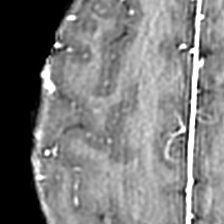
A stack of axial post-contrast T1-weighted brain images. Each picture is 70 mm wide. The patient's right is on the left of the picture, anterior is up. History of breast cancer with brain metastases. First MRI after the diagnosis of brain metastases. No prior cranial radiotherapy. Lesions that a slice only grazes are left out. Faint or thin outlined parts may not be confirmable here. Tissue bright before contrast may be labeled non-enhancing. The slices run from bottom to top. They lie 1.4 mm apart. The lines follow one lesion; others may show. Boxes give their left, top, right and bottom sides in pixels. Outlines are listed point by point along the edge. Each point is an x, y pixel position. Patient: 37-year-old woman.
Slice 1: the lesion has no outline here.
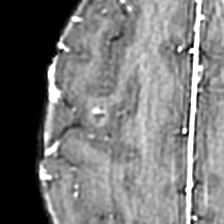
Slice 2: 8 × 7 mm, outline (93, 104) (105, 105) (109, 110) (109, 120) (102, 127) (94, 127) (89, 122) (89, 109).
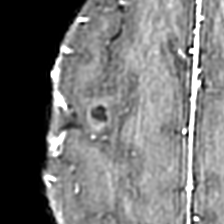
Slice 3: 10 × 8 mm, with a non-enhancing core, outline (96, 99) (112, 109) (112, 120) (100, 133) (86, 125) (86, 109).
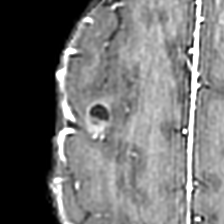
Slice 4: 13 × 9 mm, with a non-enhancing core, outline (98, 98) (111, 105) (111, 127) (104, 138) (92, 138) (87, 131) (85, 111) (87, 105).
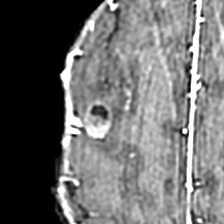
Slice 5: 13 × 9 mm, with a non-enhancing core, outline (96, 98) (111, 107) (111, 127) (104, 138) (90, 137) (84, 119) (87, 105).
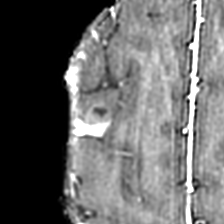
Slice 6: 12 × 9 mm, with a non-enhancing core, outline (96, 99) (111, 109) (111, 127) (102, 138) (91, 137) (85, 117) (89, 105).
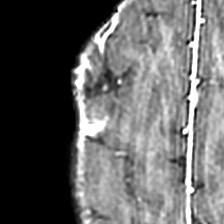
Slice 7: 8 × 6 mm, outline (93, 104) (110, 114) (104, 129) (90, 122).
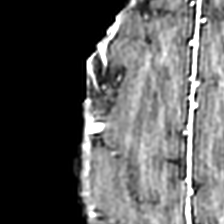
Slice 8: 4 mm, faint, box left=98, top=109, right=105, bottom=120.
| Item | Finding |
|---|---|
| Lesion | metastasis in the right frontal lobe |
| Size | 13 × 9 mm axial, 10 mm high, 0.52 mL |
| Non-enhancing core | 24% |